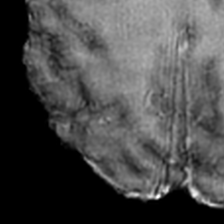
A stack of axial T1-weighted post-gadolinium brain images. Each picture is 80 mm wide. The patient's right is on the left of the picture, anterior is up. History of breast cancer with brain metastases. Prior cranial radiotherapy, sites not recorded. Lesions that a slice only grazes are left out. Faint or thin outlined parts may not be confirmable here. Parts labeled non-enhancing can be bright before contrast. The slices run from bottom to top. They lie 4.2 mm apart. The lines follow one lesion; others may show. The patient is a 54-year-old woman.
Slice 1: the lesion has no outline here.
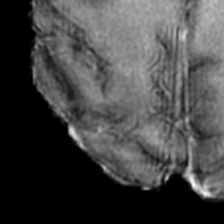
Slice 2: 18 mm from end to end in two parts.
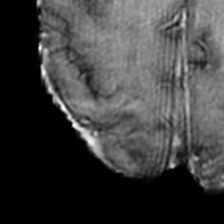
Slice 3: 55 mm from end to end in two parts.
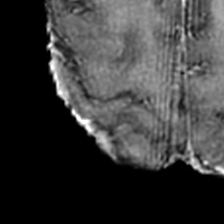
Slice 4: 54 mm from end to end in two parts.
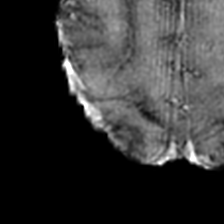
Slice 5: 50 mm long and up to 5 mm thick.
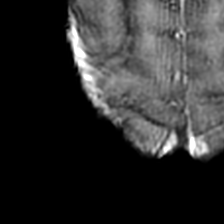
Slice 6: 41 mm long and up to 5 mm thick.
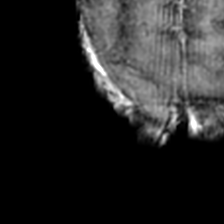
Slice 7: 37 mm long and up to 5 mm thick.
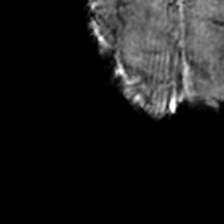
Slice 8: 35 mm from end to end in two parts.
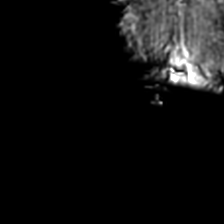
Slice 9: the lesion has no outline here.
{"lesion": "sheet-like enhancing lesion over the right frontoparietal region", "size": "55 mm in the axial plane and 32 mm in height, 3.2 mL"}